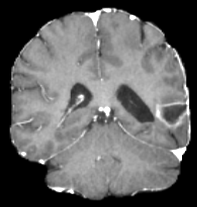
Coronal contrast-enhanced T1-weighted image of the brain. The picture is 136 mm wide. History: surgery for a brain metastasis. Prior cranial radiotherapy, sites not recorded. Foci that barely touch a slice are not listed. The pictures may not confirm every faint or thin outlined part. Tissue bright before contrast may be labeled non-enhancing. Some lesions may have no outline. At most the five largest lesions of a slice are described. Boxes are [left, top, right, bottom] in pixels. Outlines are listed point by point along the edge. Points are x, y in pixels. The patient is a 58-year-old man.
- Postoperative cavity in the left temporal lobe, 19 × 15 mm. Position: box [162, 104, 186, 124].
- Enhancing tissue at the cavity margin in the left temporal lobe measures 24 mm long and up to 6 mm thick. In the picture: outline 178,100 187,102 189,112 183,123 175,130 162,124 155,117 155,111 156,104 167,104, except outline 183,104 186,104 186,111 180,116 175,124 169,124 162,117 163,106 182,106.